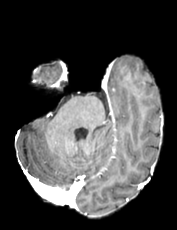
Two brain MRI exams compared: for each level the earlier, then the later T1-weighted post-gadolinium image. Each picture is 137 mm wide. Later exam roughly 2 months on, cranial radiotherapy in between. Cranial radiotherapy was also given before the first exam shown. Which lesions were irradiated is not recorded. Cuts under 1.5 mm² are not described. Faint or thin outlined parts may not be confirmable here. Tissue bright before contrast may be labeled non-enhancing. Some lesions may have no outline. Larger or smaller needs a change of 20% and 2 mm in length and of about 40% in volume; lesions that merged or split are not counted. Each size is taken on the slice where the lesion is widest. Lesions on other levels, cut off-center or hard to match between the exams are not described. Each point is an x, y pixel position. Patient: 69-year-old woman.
Level 1, earlier: lesion in the left temporal lobe, 4 mm, (113, 90).
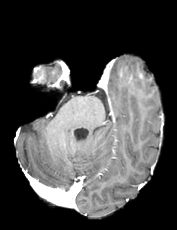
Level 1, later: the lesion in the left temporal lobe has no outline now; it measured 4 mm.
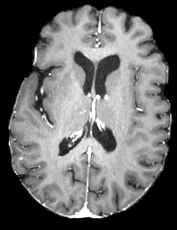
Level 2, earlier: lesion in the right temporoparietal region, 4 mm, (21, 157).
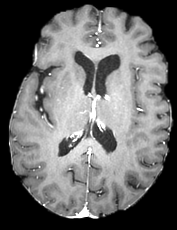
Level 2, later: the lesion in the right temporoparietal region is not outlined any more (4 mm before).
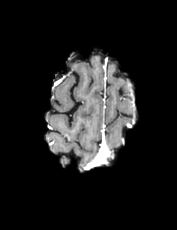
Level 3, earlier: lesion in the right frontoparietal region, 6 mm, (65, 134).
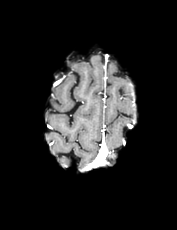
Level 3, later: the lesion in the right frontoparietal region is not outlined any more (6 mm before).
Findings: Among the lesions described: three no longer outlined.